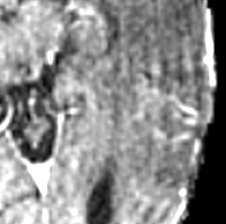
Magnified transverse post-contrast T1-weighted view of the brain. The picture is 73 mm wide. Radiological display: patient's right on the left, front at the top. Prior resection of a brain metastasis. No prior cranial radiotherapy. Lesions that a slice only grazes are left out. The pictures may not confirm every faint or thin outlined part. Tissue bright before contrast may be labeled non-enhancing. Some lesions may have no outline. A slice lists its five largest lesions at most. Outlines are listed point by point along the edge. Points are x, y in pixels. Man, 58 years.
A resection cavity of 23 × 14 mm lies in the left temporal lobe. Position: outline 153,88 160,89 167,99 184,108 202,112 204,118 201,138 172,143 158,132 145,127 138,101. There is enhancement along the surgical cavity in the left temporal lobe, measuring 26 × 19 mm in two parts. In the picture: parts at outline 154,64 160,65 159,86 168,93 175,93 177,99 192,104 192,108 183,108 180,104 165,99 159,89 153,89 142,99 138,98 138,75 142,73 144,77 150,77 151,66 and outline 137,108 143,109 143,119 146,127 171,139 170,143 159,143 149,132 144,131 138,126 136,120.